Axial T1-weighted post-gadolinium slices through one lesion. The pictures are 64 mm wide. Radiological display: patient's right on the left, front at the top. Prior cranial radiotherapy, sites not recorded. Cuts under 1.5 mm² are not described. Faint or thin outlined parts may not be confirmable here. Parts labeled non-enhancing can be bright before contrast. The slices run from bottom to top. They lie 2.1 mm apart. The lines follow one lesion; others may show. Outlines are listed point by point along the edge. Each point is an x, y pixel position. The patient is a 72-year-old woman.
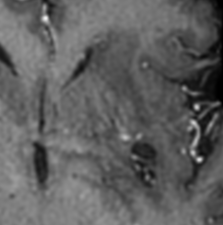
Slice 1: the lesion has no outline here.
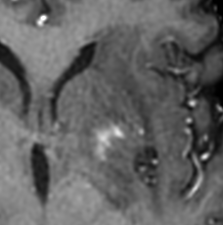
Slice 2: 12 × 8 mm, outline 109,121 117,121 124,127 124,138 117,140 107,151 107,157 100,160 93,151 94,132.
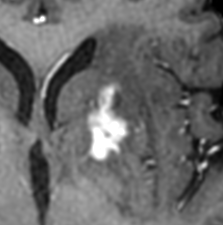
Slice 3: 23 × 13 mm, outline 111,82 119,85 112,107 119,116 126,119 129,135 119,150 107,160 94,161 90,158 91,140 87,120 90,112 97,107 100,90.
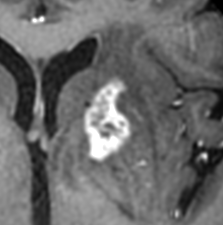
Slice 4: 26 × 15 mm, with a non-enhancing core, outline 113,75 123,79 126,89 119,106 131,122 131,138 108,161 91,161 82,113 95,92.
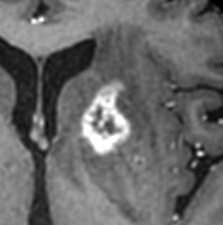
Slice 5: 22 × 15 mm, with a non-enhancing core, outline 109,82 124,83 119,106 131,122 131,134 113,152 96,156 80,136 80,117 95,92.
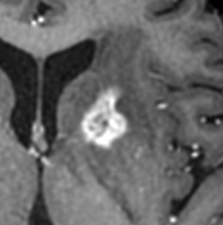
Slice 6: 18 × 14 mm, with a non-enhancing core, outline 106,86 125,91 118,107 126,119 127,131 124,138 102,150 83,139 79,120.
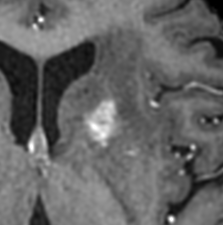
Slice 7: 15 × 10 mm, outline 109,97 117,101 119,126 109,146 102,148 90,138 85,128 85,117 100,100.
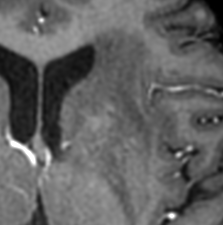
Slice 8: 9 × 4 mm, faint, outline 104,115 114,117 115,123 112,126 103,126 99,131 90,131 85,123 86,118 101,118.
{"lesion": "enhancing mass in the left deep gray matter", "size": "26 × 15 mm axial, 14 mm high, 1.9 mL", "non-enhancing core": "12%"}